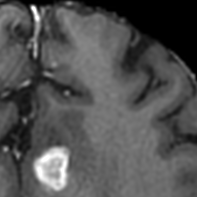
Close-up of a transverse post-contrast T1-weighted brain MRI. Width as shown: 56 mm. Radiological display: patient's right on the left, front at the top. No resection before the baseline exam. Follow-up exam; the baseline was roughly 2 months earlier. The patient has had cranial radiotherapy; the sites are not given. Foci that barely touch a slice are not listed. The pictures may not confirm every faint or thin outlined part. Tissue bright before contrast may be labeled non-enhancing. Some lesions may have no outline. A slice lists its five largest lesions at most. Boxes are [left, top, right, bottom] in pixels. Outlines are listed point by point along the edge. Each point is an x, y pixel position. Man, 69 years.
In the left frontal lobe there is a metastasis, 13 × 11 mm. It has a part labeled non-enhancing. In the picture: outline 50,148 65,148 71,154 71,165 67,168 69,177 62,191 47,190 36,176 39,154. A lesion in the paramedian frontal region measures 2 mm. Its enhancement is faint at this level. Location in the picture: box [51, 61, 58, 66].